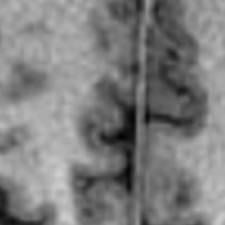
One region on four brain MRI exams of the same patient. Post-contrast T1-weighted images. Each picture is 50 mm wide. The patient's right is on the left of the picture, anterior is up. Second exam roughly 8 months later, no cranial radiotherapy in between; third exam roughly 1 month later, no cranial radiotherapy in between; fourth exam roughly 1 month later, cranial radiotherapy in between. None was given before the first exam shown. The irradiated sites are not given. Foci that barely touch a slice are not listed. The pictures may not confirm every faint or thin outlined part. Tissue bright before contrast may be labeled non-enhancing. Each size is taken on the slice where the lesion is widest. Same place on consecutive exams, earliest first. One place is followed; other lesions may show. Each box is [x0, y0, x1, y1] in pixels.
First exam: no lesion outlined at this place.
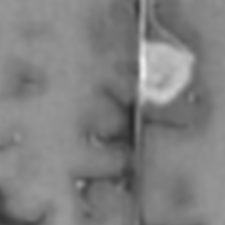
Second exam: 16 × 10 mm, 1.1 mL, box [139, 42, 193, 105].
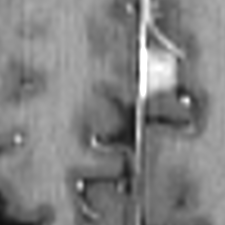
Third exam: 12 × 11 mm, 0.35 mL, box [145, 46, 177, 99].
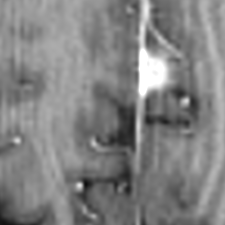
Fourth exam: 13 × 7 mm, 0.22 mL, box [145, 50, 177, 97].
A lesion in the left cerebral hemisphere is followed. On the second exam, it is new, measuring 16 mm. On the third exam, it decreased from 16 to 12 mm (volume 1.1 to 0.35 mL). On the fourth exam, it measures 13 mm against 12 mm before (volume 0.35 to 0.22 mL).